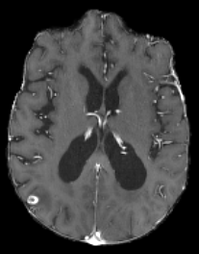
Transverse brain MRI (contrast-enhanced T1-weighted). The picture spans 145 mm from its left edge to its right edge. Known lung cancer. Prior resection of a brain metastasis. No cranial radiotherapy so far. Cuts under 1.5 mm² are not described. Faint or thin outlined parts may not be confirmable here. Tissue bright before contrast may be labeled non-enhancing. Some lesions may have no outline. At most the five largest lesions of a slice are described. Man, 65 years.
{"lesion 1": "metastasis in the right parietal lobe, 10 × 8 mm, non-enhancing center"}